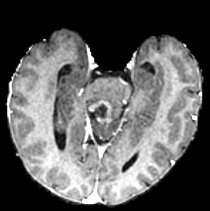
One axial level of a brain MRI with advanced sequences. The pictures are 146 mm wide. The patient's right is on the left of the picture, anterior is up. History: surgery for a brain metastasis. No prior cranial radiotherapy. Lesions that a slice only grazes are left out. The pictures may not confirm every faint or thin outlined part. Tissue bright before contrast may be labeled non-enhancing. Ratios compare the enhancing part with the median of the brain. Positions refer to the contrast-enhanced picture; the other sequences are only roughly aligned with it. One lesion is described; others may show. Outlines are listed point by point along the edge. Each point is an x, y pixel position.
T1-weighted post-gadolinium image.
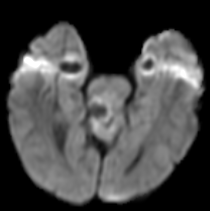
Diffusion-weighted image.
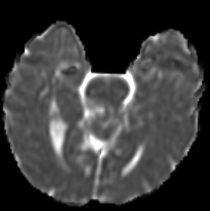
ADC map.
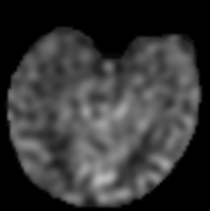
ASL perfusion image.
Enhancement along the surgical cavity, 19 × 16 mm, lies in the brainstem. It enhances as a rim around a non-enhancing center. Position: outline 100,100 108,101 111,105 111,109 113,111 111,112 110,117 108,118 111,120 110,123 107,123 106,121 105,121 104,123 100,123 99,121 97,121 97,117 100,116 100,114 98,113 96,108 95,109 93,113 88,110 88,107 90,105 96,104. The ADC of the enhancing part is about 1.2 times that of brain. The ASL signal of the enhancing part is about 1.4 times that of brain.